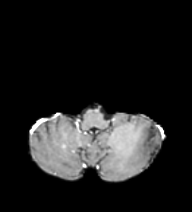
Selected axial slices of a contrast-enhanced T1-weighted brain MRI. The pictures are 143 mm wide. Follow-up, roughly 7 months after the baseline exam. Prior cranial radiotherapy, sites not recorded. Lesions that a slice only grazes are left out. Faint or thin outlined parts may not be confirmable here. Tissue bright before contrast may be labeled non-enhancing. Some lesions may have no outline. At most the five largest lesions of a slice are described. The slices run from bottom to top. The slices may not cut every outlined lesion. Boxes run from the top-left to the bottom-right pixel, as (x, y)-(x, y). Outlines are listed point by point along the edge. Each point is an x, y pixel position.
Slice 1: Enhancing metastasis in the right cerebellar hemisphere, 4 mm, box (61, 144)-(66, 149).
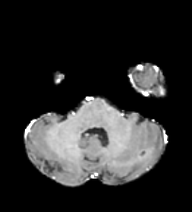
Slice 2: Poorly enhancing lesion in the left cerebellar hemisphere, 7 × 5 mm in two parts, parts at box (139, 151)-(141, 153) and (146, 152).
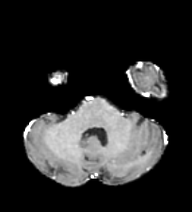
Slice 3: Lesion in the left cerebellar hemisphere, 4 mm, box (111, 160)-(116, 163).
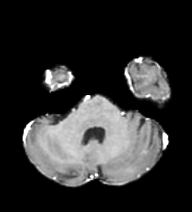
Slice 4: Poorly enhancing lesion in the left cerebellar hemisphere, 4 mm, box (142, 149)-(146, 154).
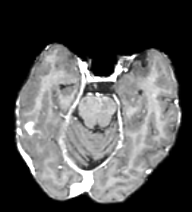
Slice 5: Enhancing tissue at the cavity margin in the right temporal lobe, 6 × 4 mm, box (23, 124)-(29, 132); surgical cavity in the right temporal lobe, 12 × 9 mm; box (26, 120)-(38, 136).
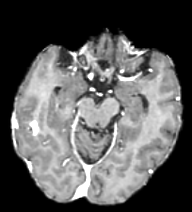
Slice 6: Enhancement along the surgical cavity in the right temporal lobe, 2 mm, box (35, 121)-(37, 123); surgical cavity in the right temporal lobe, 12 × 9 mm; box (28, 121)-(41, 137).
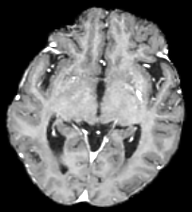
Slice 7: Poorly enhancing lesion in the right temporo-occipital region, 9 × 5 mm, outline (33, 146) (36, 146) (36, 150) (37, 151) (40, 151) (41, 152) (41, 155) (39, 154) (38, 154) (38, 153) (37, 152) (36, 152) (35, 151) (34, 151) (33, 152) (31, 151) (31, 149) (32, 149) (33, 148).
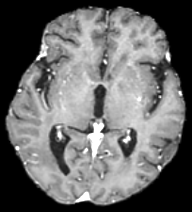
Slice 8: No lesion marked on this slice.
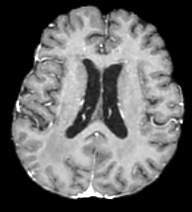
Slice 9: Enhancing metastasis in the right parieto-occipital region, 3 mm, box (32, 171)-(35, 174).
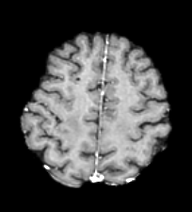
Slice 10: Surgical cavity in the right frontal lobe, 4 mm; box (76, 78)-(81, 81).
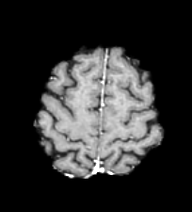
Slice 11: Poorly enhancing lesion in the paramedian frontoparietal region, 2 mm, box (88, 146)-(91, 149).
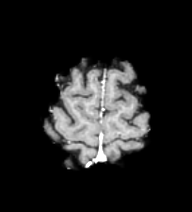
Slice 12: Faint lesion in the left frontoparietal region, 2 mm, box (118, 132)-(120, 135).
{"metastases on these slices": 8, "largest by volume": "9 × 5 mm in the right temporo-occipital region", "cavity": "in the right temporal lobe, 12 × 9 mm, with 0.05 mL of enhancing tissue at its margin", "cavity 2": "in the right frontal lobe, 4 mm, with no outlined tumor touching it"}